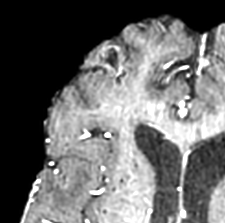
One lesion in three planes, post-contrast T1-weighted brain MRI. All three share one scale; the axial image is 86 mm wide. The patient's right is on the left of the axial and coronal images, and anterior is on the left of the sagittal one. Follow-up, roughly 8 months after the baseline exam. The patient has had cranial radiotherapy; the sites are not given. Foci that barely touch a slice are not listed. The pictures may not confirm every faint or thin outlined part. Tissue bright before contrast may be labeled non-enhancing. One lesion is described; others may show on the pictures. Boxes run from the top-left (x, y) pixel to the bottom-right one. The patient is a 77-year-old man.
Axial: 14 × 10 mm, box (97, 45) to (123, 77).
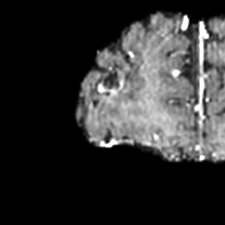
Coronal: 12 × 10 mm, box (97, 70) to (124, 98).
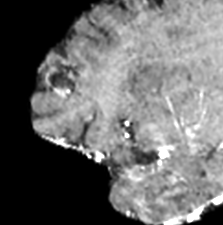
Sagittal: 12 × 10 mm, box (45, 70) to (75, 97).
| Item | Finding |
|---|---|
| Lesion | ring-enhancing lesion in the right frontal lobe |
| Size | 14 × 10 mm axial, 13 mm high, 0.58 mL |
| Non-enhancing core | 38% |